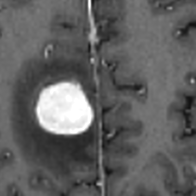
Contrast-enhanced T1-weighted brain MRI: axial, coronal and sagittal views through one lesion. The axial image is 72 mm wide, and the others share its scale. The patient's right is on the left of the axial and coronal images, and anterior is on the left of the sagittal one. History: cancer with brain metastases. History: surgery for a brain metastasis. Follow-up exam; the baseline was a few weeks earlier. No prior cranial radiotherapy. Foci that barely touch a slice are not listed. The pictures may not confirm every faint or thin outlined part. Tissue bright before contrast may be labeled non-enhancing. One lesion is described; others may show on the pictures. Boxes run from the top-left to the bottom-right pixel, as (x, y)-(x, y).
Axial: 23 × 21 mm, box (33, 79)-(95, 134).
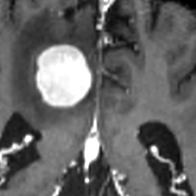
Coronal: 25 × 22 mm, box (34, 43)-(91, 108).
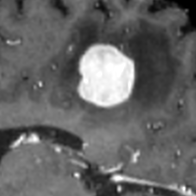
Sagittal: 25 × 24 mm, box (77, 43)-(136, 108).
There is an enhancing lesion in the right frontoparietal region. Overall size: 23 × 21 mm axially, 24 mm craniocaudally; volume 6.0 mL.